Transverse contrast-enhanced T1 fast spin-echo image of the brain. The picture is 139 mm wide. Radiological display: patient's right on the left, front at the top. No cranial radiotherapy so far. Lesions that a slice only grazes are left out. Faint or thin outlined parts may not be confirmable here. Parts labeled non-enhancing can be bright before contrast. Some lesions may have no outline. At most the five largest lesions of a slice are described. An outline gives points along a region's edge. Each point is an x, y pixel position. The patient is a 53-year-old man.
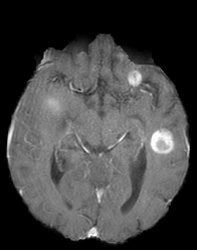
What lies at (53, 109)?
A metastatic lesion in the right temporal lobe measures 16 × 13 mm. It has a part labeled non-enhancing.
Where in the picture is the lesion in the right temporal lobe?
Outline (53, 98) (61, 105) (62, 113) (59, 117) (50, 120) (47, 118) (44, 101).
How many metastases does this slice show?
Three: 16 × 13 mm in the right temporal lobe, 11 × 11 mm in the left frontotemporal region and 19 × 19 mm in the left temporal lobe.